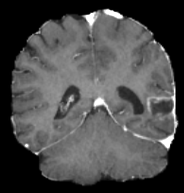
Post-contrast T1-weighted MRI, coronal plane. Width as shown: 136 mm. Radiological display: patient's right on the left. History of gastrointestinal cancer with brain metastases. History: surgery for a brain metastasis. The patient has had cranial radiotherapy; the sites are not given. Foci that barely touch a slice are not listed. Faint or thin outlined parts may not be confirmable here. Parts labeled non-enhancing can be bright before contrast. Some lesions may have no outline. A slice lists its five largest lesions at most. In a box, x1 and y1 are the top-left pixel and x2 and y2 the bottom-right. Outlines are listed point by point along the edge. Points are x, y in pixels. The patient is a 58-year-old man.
A resection cavity of 19 × 17 mm lies in the left temporal lobe. Position: box x1=149 y1=99 x2=174 y2=116. Enhancement along the surgical cavity in the left temporal lobe measures 23 mm long and up to 4 mm thick. Location in the picture: outline 149,95 172,95 174,96 175,97 175,111 174,114 170,117 168,117 165,121 159,120 157,117 155,117 157,116 159,113 162,114 161,115 162,116 168,116 170,114 170,112 173,109 174,105 173,100 172,99 151,99 149,102 149,105 151,107 152,115 149,115 146,106 146,100.